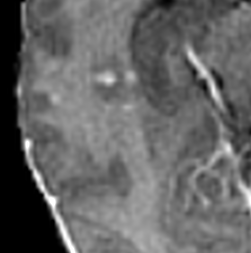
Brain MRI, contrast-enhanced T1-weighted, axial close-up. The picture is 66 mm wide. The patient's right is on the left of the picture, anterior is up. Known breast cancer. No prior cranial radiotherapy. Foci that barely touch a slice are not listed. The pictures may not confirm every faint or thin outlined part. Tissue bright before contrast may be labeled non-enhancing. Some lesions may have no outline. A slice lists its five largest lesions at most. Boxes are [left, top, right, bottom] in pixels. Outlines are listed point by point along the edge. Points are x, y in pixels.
- Over the right cerebral hemisphere there is a plaque-like enhancing deposit, 29 mm long and up to 3 mm thick in the part shown. In the picture: outline 29,154 34,155 36,171 44,178 47,186 47,193 53,198 55,209 60,213 62,220 66,224 66,228 71,232 71,236 74,240 74,247 78,249 79,252 71,252 66,248 60,225 55,222 52,209 47,206 44,196 39,192 36,186 34,173 28,167.
- There is a faint lesion in the right temporal lobe, measuring 4 mm. Position: box [52, 92, 61, 106].
- An enhancing nodule in the right temporal lobe measures 5 × 5 mm. Location in the picture: box [97, 71, 116, 87].
- An enhancing lesion, 3 mm, lies in the right temporal lobe. Location in the picture: box [124, 71, 135, 82].